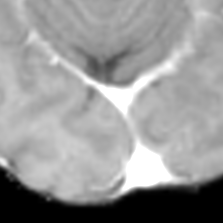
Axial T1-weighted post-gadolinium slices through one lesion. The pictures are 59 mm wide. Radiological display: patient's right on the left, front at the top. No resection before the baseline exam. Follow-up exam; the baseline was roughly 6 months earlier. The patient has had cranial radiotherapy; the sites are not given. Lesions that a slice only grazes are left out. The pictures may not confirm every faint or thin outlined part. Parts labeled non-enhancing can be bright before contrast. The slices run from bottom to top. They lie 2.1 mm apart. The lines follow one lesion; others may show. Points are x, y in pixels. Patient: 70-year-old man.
Slice 1: the lesion has no outline here.
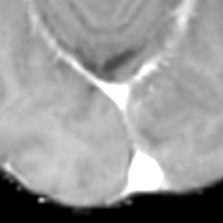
Slice 2: 9 × 7 mm, with a non-enhancing core, (141, 115).
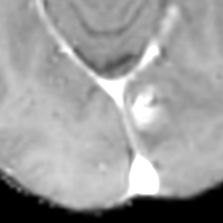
Slice 3: 12 × 10 mm, with a non-enhancing core, (145, 115).
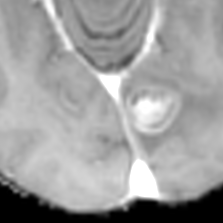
Slice 4: 16 × 13 mm, with a non-enhancing core, (153, 111).
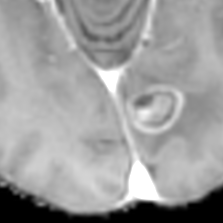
Slice 5: 16 × 12 mm, with a non-enhancing core, (155, 110).
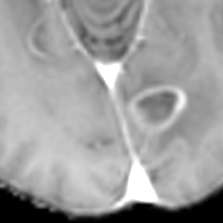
Slice 6: 16 × 13 mm, with a non-enhancing core, (156, 108).
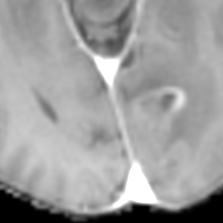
Slice 7: 15 × 11 mm, with a non-enhancing core, (166, 101).
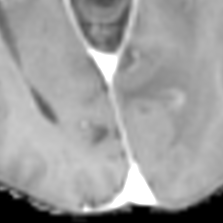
Slice 8: 5 × 5 mm, faint, (178, 97).
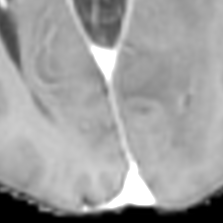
Slice 9: the lesion has no outline here.
- There is a metastatic lesion near the tentorium on the left.
- Overall size: 16 × 13 mm axially, 14 mm craniocaudally; volume 1.3 mL.
- About 47% of the lesion does not enhance.